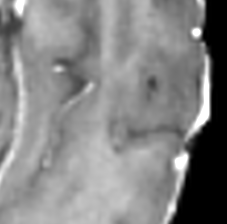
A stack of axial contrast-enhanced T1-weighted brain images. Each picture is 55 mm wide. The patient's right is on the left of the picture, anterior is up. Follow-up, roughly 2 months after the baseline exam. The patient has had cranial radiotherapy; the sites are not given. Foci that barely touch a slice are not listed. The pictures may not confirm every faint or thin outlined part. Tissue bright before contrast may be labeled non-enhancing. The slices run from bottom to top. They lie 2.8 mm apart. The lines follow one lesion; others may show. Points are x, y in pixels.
Slice 1: the lesion has no outline here.
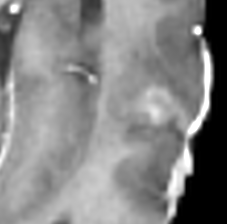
Slice 2: 11 × 10 mm, (157, 104).
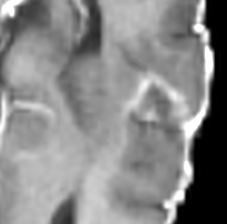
Slice 3: 18 mm long and up to 4 mm thick, (130, 107).
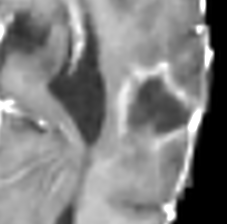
Slice 4: 22 mm long and up to 5 mm thick, (150, 139).
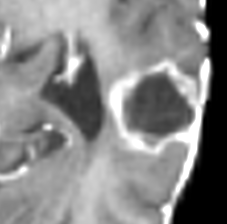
Slice 5: 25 mm long and up to 5 mm thick, (118, 92).
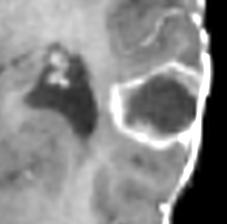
Slice 6: 26 mm long and up to 5 mm thick, (117, 104).
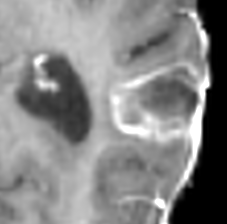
Slice 7: 25 mm long and up to 5 mm thick, (119, 93).
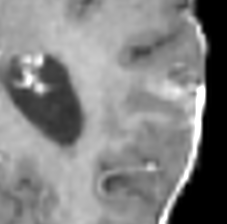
Slice 8: 23 × 16 mm, faint, (174, 96).
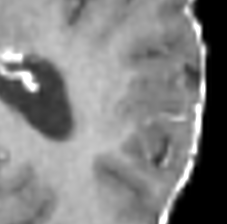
Slice 9: the lesion has no outline here.
Findings: The images show enhancement along the surgical cavity in the left temporal lobe. It extends over 26 mm in the axial plane and 21 mm in height; volume 3.0 mL.